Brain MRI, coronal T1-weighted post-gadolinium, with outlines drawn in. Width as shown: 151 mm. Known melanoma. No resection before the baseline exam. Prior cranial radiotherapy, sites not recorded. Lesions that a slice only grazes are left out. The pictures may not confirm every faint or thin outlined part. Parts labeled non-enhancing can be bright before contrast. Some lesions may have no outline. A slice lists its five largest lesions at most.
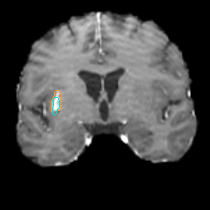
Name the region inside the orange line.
An enhancing lesion in the right subinsular region measures 18 × 7 mm. It has a part labeled non-enhancing.
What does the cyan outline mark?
The part labeled non-enhancing, 12 × 5 mm.